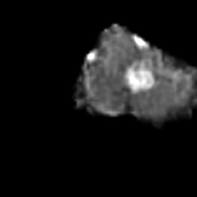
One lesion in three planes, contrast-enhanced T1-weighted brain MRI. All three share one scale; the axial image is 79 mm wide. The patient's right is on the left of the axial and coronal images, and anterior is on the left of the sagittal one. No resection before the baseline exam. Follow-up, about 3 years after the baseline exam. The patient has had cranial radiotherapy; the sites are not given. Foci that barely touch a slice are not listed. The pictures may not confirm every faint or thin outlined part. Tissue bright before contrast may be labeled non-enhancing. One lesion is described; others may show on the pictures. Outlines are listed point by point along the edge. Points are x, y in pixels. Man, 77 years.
Axial: 14 × 13 mm, outline 131,61 144,61 147,66 152,67 153,88 131,94 131,91 124,83 124,72 131,64.
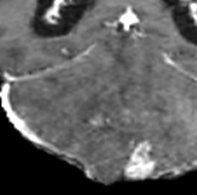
Coronal: 17 × 12 mm, outline 146,140 152,146 149,156 157,161 154,166 154,172 147,178 125,177 124,168 127,166 131,152 136,145.
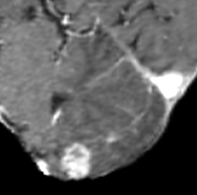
Sagittal: 16 × 13 mm, outline 71,141 86,141 91,148 89,152 93,156 87,178 67,178 68,171 61,169 59,159.
The images show a metastatic lesion in the left cerebellar hemisphere. Overall size: 14 × 13 mm axially, 18 mm craniocaudally; volume 1.1 mL.